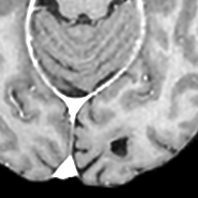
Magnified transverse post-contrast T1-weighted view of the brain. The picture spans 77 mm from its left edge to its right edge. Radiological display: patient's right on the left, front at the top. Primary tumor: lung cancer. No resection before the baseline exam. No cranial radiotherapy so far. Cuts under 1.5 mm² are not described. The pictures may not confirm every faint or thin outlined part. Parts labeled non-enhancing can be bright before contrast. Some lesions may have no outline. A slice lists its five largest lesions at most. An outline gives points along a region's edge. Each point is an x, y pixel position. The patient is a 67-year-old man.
{"lesion 1": "largely non-enhancing lesion in the left occipital lobe, 10 × 9 mm; outline 116,135 125,135 130,141 124,157 115,158 106,152 106,141"}